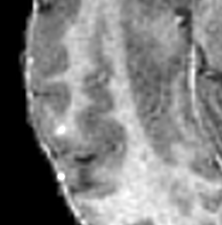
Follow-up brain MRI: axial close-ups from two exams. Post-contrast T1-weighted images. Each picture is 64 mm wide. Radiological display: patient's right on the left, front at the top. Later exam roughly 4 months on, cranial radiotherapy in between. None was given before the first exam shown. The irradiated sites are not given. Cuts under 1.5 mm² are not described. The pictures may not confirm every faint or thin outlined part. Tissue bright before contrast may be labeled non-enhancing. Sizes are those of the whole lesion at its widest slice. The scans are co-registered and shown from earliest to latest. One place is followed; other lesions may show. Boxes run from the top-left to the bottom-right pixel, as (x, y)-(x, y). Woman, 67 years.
First exam: 5 mm, 0.03 mL, box (55, 125)-(67, 137).
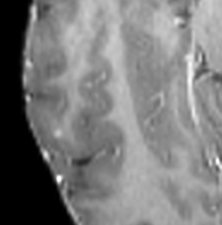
Second exam: 3 mm, 0.009 mL, box (55, 128)-(64, 137).
Findings: The images follow a lesion in the right temporal lobe. On the second exam, it measures 3 mm, previously 5 mm (volume 0.03 to 0.009 mL).